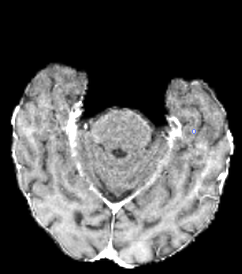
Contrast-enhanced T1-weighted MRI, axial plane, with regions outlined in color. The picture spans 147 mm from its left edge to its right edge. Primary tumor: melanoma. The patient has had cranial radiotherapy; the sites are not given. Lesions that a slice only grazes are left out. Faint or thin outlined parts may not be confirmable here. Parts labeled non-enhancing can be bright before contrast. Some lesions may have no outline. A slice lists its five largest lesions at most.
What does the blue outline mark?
An enhancing nodule, 2 mm, lies in the left temporal lobe.